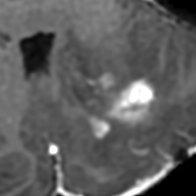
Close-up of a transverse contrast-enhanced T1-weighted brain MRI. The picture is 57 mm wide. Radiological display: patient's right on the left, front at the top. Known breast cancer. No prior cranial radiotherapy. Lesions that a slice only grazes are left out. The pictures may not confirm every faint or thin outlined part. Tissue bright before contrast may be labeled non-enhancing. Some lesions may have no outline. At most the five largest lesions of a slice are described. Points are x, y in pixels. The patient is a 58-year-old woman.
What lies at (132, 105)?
Enhancement along the surgical cavity, 22 × 17 mm in three parts, lies in the left cerebellar hemisphere.